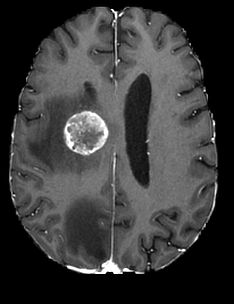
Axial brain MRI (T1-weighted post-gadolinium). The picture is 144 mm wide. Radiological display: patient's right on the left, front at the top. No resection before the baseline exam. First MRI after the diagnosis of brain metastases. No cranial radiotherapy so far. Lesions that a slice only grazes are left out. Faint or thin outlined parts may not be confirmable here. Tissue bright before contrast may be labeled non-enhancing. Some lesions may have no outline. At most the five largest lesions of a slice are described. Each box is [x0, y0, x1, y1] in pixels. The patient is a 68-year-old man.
{"lesion 1": "enhancing mass in the right cerebral hemisphere, 29 × 28 mm, rim-enhancing; box [64, 110, 110, 156]"}